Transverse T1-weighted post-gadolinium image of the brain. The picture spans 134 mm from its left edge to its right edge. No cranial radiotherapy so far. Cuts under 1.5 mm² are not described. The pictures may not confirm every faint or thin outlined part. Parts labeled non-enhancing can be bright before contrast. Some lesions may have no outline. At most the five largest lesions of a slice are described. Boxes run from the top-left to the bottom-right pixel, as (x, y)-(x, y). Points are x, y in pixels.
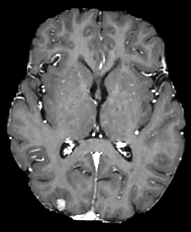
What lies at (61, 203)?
An enhancing metastasis, 10 × 8 mm, lies in the right parieto-occipital region.
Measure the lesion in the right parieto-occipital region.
About 10 × 8 mm.
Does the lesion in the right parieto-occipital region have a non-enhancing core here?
No non-enhancing core is outlined in it.